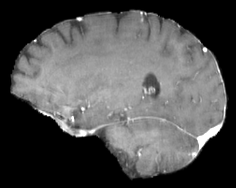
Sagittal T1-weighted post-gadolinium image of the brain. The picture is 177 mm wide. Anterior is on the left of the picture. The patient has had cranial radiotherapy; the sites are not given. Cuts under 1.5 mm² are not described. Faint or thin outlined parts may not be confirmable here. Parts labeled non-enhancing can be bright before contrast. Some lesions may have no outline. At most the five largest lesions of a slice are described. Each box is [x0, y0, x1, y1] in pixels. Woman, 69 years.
A faint lesion in the right frontoparietal region measures 7 × 5 mm. Location in the picture: box [140, 17, 147, 24]. A metastasis, 7 × 5 mm, lies in the right medial cerebellum. In the picture: box [188, 151, 196, 158].